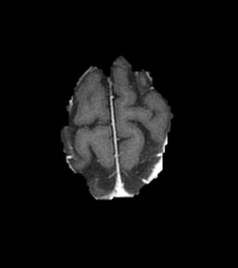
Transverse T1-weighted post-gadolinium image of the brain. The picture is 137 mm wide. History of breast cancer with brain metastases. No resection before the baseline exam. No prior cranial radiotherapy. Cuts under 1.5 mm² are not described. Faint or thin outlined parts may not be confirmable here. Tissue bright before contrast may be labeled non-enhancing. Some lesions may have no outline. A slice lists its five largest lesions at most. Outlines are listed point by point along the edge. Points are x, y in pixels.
Findings: There is a thin, surface-based enhancing metastasis over the left frontoparietal region, measuring 27 mm from end to end in two parts. Location in the picture: parts at outline (160, 159) (163, 160) (162, 171) (159, 174) (158, 178) (155, 178) (148, 183) (148, 178) (153, 173) (153, 169) and outline (167, 140) (168, 143) (165, 147) (165, 152) (163, 151) (163, 147) (164, 146) (164, 143).
Impression: Plaque-like enhancing deposit over the left frontoparietal region.